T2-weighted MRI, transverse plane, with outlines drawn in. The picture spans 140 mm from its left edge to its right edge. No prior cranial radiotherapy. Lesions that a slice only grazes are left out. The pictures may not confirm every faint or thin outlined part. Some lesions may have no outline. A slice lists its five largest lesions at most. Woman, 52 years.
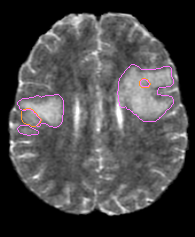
Orange: tumor; magenta: T2-bright signal (edema).
{"lesions on this slice": 2, "lesion 1": "lesion in the right frontoparietal region, 15 × 11 mm, edema 34 × 27 mm", "lesion 2": "metastasis in the left frontal lobe, 8 × 6 mm, edema 45 × 43 mm"}